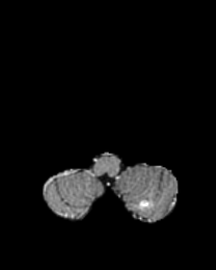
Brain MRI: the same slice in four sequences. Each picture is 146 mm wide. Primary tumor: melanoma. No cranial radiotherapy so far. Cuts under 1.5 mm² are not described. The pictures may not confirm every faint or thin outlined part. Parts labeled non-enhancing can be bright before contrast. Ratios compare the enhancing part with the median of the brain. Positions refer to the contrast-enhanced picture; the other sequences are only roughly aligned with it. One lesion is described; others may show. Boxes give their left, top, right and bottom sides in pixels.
Post-contrast T1-weighted image.
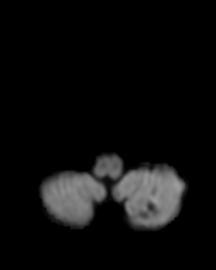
Diffusion-weighted image.
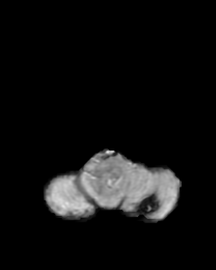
Susceptibility-weighted image.
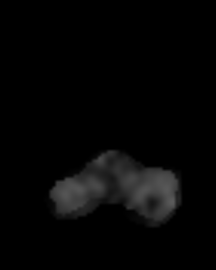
Arterial spin labeling perfusion image.
There is a metastatic lesion in the left cerebellar hemisphere, measuring 13 × 9 mm. It has a part labeled non-enhancing. In the picture: box left=138, top=199, right=157, bottom=210.